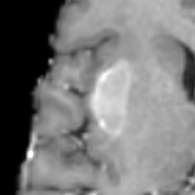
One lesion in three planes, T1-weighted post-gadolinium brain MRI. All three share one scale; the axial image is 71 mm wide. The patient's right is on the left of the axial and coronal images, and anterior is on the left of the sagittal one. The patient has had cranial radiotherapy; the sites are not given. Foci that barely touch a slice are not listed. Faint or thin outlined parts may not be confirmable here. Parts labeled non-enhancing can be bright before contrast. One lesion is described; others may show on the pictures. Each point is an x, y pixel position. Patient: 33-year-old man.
Axial: 28 × 16 mm, (109, 100).
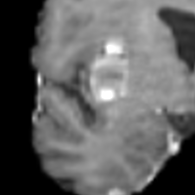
Coronal: 25 × 16 mm, (110, 71).
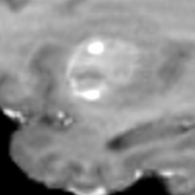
Sagittal: 31 × 23 mm, (93, 68).
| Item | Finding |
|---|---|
| Lesion | metastasis in the right cerebral hemisphere |
| Size | 28 × 16 mm axial, 24 mm high, 5.0 mL |
| Part labeled non-enhancing | 50% |